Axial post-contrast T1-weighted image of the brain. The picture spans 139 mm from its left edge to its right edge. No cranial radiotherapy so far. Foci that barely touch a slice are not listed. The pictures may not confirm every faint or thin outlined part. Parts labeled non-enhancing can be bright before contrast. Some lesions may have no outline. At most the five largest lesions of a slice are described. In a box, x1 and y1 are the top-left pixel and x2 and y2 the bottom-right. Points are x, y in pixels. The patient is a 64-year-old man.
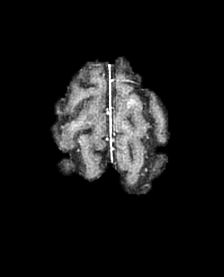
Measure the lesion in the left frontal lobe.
About 7 × 4 mm.
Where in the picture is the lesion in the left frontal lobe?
Box x1=126 y1=99 x2=135 y2=108.